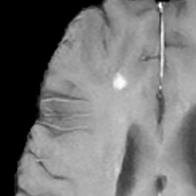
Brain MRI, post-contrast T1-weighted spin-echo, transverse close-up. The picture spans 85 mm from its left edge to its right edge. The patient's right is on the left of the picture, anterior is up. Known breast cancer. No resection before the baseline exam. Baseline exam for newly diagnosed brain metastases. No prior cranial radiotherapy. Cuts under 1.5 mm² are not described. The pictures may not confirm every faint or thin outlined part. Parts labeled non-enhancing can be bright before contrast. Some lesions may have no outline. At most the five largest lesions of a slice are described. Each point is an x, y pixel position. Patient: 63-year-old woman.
{"lesion 1": "enhancing metastasis in the right frontal lobe, 8 × 8 mm; (119, 82)"}